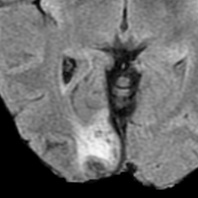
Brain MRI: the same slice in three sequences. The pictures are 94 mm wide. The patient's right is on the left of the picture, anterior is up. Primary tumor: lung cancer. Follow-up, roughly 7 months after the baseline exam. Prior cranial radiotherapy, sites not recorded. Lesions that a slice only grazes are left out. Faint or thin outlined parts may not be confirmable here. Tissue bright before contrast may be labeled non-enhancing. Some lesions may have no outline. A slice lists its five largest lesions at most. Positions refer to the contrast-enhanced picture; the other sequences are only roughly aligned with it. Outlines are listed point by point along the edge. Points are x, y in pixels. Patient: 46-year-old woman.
T2 FLAIR image.
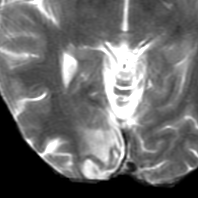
T2-weighted image.
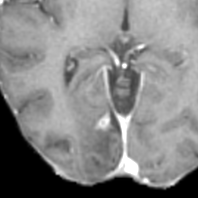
Contrast-enhanced T1-weighted image.
Postoperative cavity in the paramedian parieto-occipital region, 12 × 5 mm. T2/FLAIR-bright signal of 32 × 26 mm, edema or treatment change, borders it. Position: outline 111,110 114,111 118,120 121,123 122,127 122,133 121,134 117,132 113,132 111,129 111,125 110,124 110,111. There is enhancing tissue at the cavity margin in the right occipital lobe, measuring 9 × 6 mm. It lies within the bright signal around the cavity. In the picture: outline 106,114 110,115 110,126 107,129 98,129 97,123.